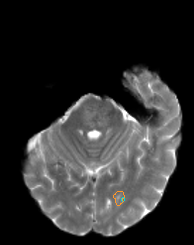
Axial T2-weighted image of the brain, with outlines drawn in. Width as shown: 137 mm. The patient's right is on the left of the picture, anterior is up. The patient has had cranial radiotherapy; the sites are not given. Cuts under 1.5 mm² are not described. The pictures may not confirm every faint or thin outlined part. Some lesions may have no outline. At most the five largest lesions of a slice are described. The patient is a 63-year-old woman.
Cyan: tumor; orange: T2-bright signal (edema or treatment change).
Findings: A lesion in the left temporo-occipital region measures 2 mm. Surrounding edema measures 10 × 8 mm on this slice.